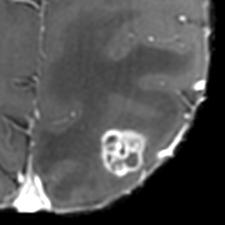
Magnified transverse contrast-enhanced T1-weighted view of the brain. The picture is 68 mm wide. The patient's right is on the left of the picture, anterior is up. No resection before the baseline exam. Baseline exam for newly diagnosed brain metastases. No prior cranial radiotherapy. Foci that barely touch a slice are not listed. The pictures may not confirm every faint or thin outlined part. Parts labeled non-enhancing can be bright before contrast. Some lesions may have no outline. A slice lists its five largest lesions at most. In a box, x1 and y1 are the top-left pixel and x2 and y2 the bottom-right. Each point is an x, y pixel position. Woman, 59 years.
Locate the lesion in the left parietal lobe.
Box x1=99 y1=129 x2=148 y2=178.
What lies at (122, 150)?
A metastatic lesion, 16 × 16 mm, lies in the left parietal lobe. A non-enhancing core lies within it.